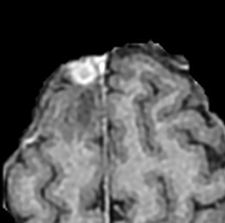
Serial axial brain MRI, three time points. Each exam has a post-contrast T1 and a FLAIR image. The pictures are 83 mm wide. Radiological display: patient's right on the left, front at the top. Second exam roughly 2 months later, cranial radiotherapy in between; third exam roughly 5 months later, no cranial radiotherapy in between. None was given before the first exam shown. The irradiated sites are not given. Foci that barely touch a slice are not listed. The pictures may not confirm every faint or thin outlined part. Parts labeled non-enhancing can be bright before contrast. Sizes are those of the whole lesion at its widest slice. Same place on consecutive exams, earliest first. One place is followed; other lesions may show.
First exam: 13 × 12 mm, 0.67 mL.
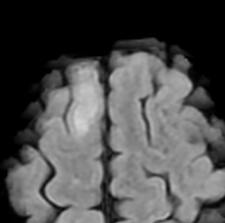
First exam, FLAIR: edema 22 × 12 mm at this level, 8.3 mL in all.
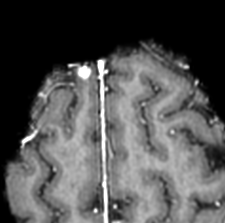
Second exam: 6 × 6 mm, 0.11 mL.
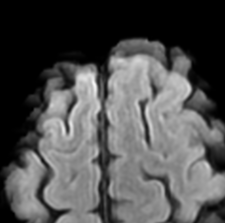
Second exam, FLAIR image.
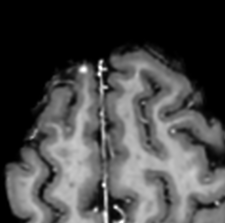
Third exam: 4 mm, 0.03 mL.
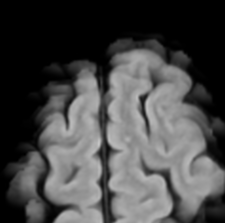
Third exam, FLAIR: no edema outlined at this level.
Findings: A metastasis in the right frontal lobe is followed. On the second exam, it has shrunk from 13 to 6 mm. On the third exam, it decreased from 6 to 4 mm (volume 0.11 to 0.03 mL). Over the same time the edema decreased from 8.3 to 0 mL.
Impression: Smaller lesion in the right frontal lobe.